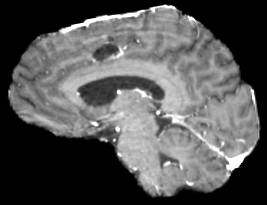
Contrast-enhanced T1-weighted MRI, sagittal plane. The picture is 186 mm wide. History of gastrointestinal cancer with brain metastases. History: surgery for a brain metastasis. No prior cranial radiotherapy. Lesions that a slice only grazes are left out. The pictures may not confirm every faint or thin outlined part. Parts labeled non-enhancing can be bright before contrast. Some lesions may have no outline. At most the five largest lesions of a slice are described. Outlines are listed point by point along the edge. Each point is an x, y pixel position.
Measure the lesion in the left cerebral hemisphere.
About 26 mm long and up to 4 mm thick.
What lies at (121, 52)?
Enhancing tissue at the cavity margin, 26 mm long and up to 4 mm thick, lies in the left cerebral hemisphere.
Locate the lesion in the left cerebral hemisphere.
Outline (103, 37) (108, 41) (108, 44) (99, 45) (95, 49) (93, 54) (94, 57) (98, 61) (102, 62) (105, 58) (116, 56) (118, 53) (118, 49) (116, 44) (124, 49) (124, 56) (117, 60) (107, 61) (105, 63) (93, 63) (88, 55) (93, 50) (94, 46) (97, 45) (98, 42) (104, 38).